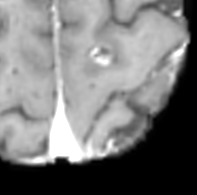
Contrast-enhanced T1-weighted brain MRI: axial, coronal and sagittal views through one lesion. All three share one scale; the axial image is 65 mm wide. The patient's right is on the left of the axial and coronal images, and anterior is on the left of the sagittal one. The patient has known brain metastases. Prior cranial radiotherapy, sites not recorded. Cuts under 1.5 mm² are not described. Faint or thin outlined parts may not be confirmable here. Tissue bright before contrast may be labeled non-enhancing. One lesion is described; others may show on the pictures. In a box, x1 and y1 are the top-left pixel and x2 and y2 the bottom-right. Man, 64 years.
Axial: 9 × 8 mm, box x1=88 y1=44 x2=114 y2=67.
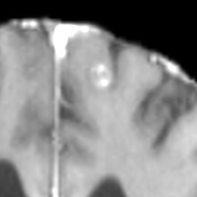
Coronal: 10 × 8 mm, box x1=88 y1=61 x2=113 y2=89.
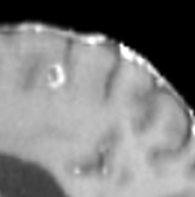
Sagittal: 10 × 8 mm, box x1=45 y1=61 x2=67 y2=89.
Findings: There is an enhancing lesion in the left frontoparietal region. It measures 9 × 8 mm in the axial plane and 9 mm in total height, with a volume of 0.27 mL. The non-enhancing core makes up 9% of its volume.